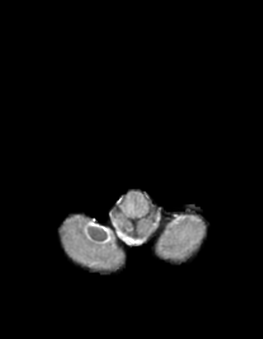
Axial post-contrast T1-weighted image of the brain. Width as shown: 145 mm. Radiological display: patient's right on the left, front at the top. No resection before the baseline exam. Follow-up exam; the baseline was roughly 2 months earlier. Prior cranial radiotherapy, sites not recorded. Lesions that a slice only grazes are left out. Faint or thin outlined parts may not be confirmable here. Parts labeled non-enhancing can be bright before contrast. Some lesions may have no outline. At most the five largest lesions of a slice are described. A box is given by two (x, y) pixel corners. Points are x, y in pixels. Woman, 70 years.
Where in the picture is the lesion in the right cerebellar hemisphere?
Box (84, 223)-(112, 244).
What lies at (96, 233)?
A largely non-enhancing lesion in the right cerebellar hemisphere measures 16 × 12 mm. It enhances as a rim around a non-enhancing center.